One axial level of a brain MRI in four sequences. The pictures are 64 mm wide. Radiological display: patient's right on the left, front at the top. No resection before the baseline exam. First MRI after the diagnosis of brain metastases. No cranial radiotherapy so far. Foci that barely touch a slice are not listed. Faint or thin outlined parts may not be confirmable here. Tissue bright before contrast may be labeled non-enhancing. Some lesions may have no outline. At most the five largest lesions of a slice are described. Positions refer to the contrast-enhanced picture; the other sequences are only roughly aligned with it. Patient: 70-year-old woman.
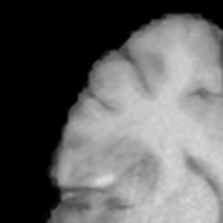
Pre-contrast T1-weighted image.
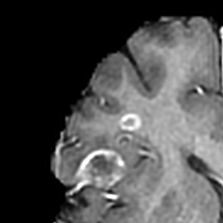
Post-contrast T1-weighted image.
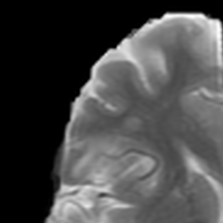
T2-weighted image.
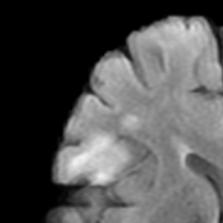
T2 FLAIR image.
Findings: A metastatic lesion in the right frontal lobe measures 15 × 12 mm. It enhances as a rim around a non-enhancing center. Bright T2/FLAIR signal (edema) of 19 × 10 mm is outlined beside it. An enhancing lesion in the right frontal lobe measures 7 × 6 mm.
Impression: Multiple brain metastases.